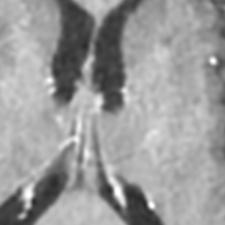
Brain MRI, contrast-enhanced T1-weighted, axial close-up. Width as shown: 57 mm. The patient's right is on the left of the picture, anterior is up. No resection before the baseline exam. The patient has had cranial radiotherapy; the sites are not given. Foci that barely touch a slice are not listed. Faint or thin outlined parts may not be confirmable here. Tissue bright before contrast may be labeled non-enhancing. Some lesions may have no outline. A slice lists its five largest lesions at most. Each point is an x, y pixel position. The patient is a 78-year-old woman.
Near the midline there is a faint lesion, 2 mm. Position: (57, 119).